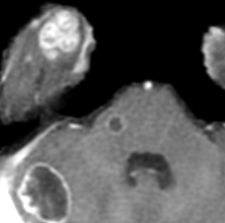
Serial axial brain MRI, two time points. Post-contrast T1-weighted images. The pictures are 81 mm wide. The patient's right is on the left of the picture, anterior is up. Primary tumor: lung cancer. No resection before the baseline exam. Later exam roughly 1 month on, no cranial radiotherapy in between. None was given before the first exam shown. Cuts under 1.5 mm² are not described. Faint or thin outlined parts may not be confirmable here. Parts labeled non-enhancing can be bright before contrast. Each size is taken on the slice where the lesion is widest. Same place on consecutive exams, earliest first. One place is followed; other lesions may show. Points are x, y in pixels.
First exam: 8 × 8 mm, 0.21 mL, faint, (116, 124).
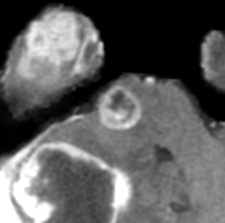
Second exam: 17 × 16 mm, 1.9 mL, (120, 110).
The images follow a lesion in the right side of the brainstem. On the second exam, it has grown from 8 to 17 mm.